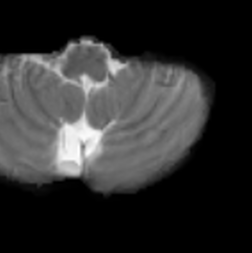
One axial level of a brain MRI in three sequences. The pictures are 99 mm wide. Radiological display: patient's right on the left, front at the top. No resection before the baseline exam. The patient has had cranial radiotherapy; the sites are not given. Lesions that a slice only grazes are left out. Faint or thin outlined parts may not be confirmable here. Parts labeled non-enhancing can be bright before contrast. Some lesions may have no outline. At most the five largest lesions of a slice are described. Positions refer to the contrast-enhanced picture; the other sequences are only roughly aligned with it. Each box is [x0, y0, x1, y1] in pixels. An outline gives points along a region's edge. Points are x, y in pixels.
T2-weighted image.
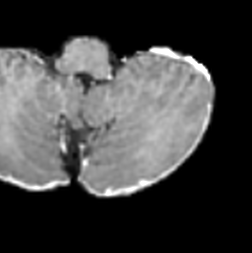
Post-contrast T1-weighted image.
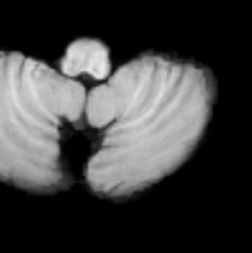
Unenhanced T1-weighted image.
{"lesion 1": "thin, surface-based enhancing metastasis over the right cerebellar hemisphere, 28 mm long and up to 4 mm thick; outline 2,176 8,176 11,178 21,178 23,181 26,183 31,183 33,186 36,186 38,183 46,183 49,181 55,182 57,178 65,178 67,180 71,178 71,181 69,181 64,187 54,187 51,189 44,190 30,190 23,189 15,183 2,181 1,180", "lesion 2": "thin, surface-based enhancing metastasis over the left cerebellar hemisphere, 63 mm from end to end in three parts; parts at box [83, 181, 90, 188] and outline 212,104 214,110 210,114 208,129 201,138 196,150 188,155 183,163 168,176 165,176 160,181 153,183 150,187 134,190 131,194 97,196 92,193 97,188 102,188 104,190 114,190 117,188 135,186 137,183 142,183 146,178 152,176 156,172 162,172 179,154 184,152 185,148 201,131 204,121 204,112 and box [209, 94, 215, 103]"}